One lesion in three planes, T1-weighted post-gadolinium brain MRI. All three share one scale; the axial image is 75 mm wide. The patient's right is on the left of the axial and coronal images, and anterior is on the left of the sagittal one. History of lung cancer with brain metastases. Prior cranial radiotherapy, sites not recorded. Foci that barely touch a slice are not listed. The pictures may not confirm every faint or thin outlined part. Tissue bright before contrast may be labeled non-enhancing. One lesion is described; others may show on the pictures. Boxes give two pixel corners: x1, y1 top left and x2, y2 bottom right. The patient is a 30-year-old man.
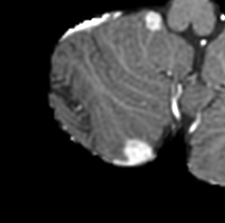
Axial: 10 × 9 mm, box x1=123 y1=138 x2=153 y2=164.
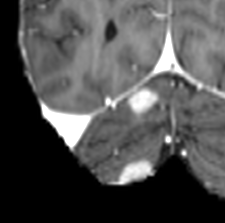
Coronal: 13 × 8 mm, box x1=119 y1=158 x2=153 y2=185.
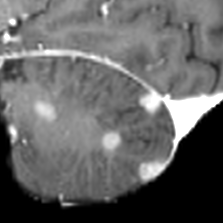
Sagittal: 9 × 8 mm, box x1=138 y1=161 x2=163 y2=182.
- There is an enhancing lesion in the right cerebellar hemisphere.
- It measures 10 × 9 mm in the axial plane and 9 mm in total height, with a volume of 0.36 mL.